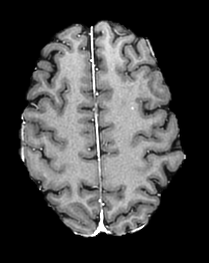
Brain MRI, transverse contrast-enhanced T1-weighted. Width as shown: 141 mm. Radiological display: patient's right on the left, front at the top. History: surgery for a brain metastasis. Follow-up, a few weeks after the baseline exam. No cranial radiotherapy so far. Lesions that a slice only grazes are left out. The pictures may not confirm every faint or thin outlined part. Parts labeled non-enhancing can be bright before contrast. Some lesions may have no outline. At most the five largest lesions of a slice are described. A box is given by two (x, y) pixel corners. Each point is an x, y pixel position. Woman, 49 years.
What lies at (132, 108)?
A metastasis in the left frontal lobe measures 3 mm.
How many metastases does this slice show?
One: 3 mm in the left frontal lobe.
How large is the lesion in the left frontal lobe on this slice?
About 3 mm.